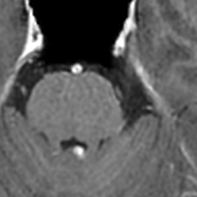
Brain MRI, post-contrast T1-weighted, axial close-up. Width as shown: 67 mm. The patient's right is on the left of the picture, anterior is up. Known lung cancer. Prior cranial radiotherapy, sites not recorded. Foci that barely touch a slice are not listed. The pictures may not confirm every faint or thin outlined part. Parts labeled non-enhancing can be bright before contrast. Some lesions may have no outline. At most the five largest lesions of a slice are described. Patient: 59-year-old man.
An enhancing lesion near the midline measures 6 × 5 mm.